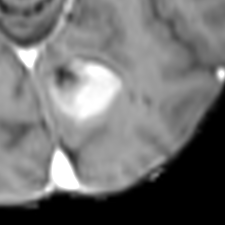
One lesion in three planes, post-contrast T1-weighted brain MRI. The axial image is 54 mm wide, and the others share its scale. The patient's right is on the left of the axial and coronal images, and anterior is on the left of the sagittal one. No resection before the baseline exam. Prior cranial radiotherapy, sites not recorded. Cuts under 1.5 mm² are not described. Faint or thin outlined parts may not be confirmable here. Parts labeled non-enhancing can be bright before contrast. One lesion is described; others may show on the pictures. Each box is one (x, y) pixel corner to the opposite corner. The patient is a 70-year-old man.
Axial: 20 × 18 mm, box (42, 54) to (124, 127).
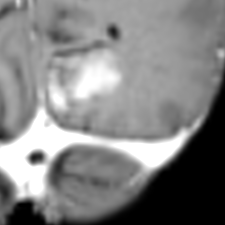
Coronal: 25 × 21 mm, box (42, 37) to (124, 124).
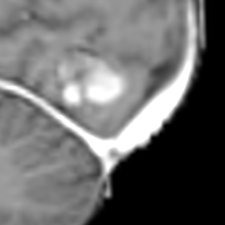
Sagittal: 21 × 17 mm, box (54, 51) to (130, 124).
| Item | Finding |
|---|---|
| Lesion | lesion near the tentorium on the left |
| Size | 20 × 18 mm axial, 21 mm high, 3.4 mL |
| Part labeled non-enhancing | 100% |